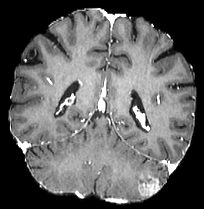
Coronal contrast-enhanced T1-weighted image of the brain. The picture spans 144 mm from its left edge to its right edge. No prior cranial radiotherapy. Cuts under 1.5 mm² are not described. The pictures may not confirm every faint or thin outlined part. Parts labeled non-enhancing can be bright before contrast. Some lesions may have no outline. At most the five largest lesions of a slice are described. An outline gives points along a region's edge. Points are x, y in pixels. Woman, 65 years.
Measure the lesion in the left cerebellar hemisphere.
About 19 × 18 mm.
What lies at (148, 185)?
An enhancing metastasis, 19 × 18 mm, lies in the left cerebellar hemisphere.
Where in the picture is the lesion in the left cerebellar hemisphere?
Outline 145,172 151,172 154,176 158,177 161,186 161,190 156,195 148,198 141,197 138,193 139,176 141,173.